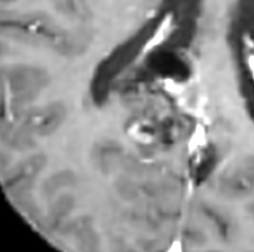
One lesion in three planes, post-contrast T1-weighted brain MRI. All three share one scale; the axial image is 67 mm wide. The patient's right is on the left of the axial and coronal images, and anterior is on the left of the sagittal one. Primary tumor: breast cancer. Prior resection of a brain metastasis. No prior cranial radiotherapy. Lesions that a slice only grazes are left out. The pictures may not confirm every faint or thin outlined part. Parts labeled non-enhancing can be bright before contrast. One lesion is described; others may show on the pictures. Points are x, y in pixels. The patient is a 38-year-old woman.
Axial: 24 × 19 mm in two parts, faint, parts at (171, 99) and (175, 129).
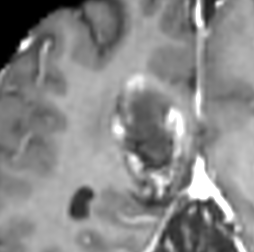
Coronal: 33 mm long and up to 6 mm thick, (154, 182).
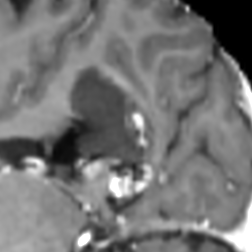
Sagittal: 36 × 21 mm in two parts, parts at (68, 109) and (124, 186).
There is enhancing tissue at the cavity margin in the right cerebral hemisphere. It extends over 24 mm in the axial plane and 37 mm in height; volume 3.1 mL.